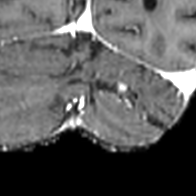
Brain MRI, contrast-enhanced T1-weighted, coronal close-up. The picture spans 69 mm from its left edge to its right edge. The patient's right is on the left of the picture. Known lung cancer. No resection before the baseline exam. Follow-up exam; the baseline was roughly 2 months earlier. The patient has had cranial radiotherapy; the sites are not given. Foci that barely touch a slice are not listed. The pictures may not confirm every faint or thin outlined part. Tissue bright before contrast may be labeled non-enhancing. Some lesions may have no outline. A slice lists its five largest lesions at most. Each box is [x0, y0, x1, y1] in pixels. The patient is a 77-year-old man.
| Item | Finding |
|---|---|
| Lesion 1 | ring-enhancing metastasis in the left cerebellar hemisphere, 13 × 4 mm in two parts, non-enhancing center; parts at box [116, 81, 129, 94] and box [124, 95, 133, 117] |